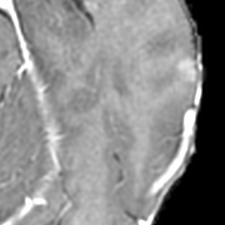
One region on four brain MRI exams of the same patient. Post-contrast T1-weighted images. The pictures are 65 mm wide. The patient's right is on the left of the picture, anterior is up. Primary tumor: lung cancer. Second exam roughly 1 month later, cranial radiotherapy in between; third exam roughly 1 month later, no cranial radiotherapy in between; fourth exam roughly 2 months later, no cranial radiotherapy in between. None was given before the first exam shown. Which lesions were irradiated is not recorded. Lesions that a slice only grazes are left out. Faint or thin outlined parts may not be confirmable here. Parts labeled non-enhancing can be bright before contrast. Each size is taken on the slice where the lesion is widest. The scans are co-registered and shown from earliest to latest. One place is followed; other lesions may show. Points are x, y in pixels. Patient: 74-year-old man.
First exam: 7 × 5 mm, 0.08 mL, (186, 64).
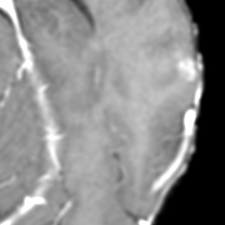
Second exam: 7 × 5 mm, 0.07 mL, (187, 66).
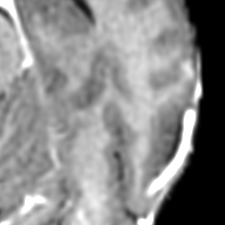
Third exam: 5 × 3 mm, 0.02 mL, (187, 68).
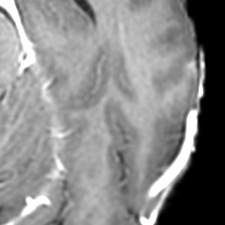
Fourth exam: 5 mm, 0.01 mL, (190, 66).
- A lesion in the left temporal lobe is followed.
- On the second exam, it measures about the same, 7 mm.
- On the third exam, it measures 5 mm against 7 mm before (volume 0.07 to 0.02 mL).
- On the fourth exam, it measures 5 mm, previously 5 mm (volume 0.02 to 0.01 mL).